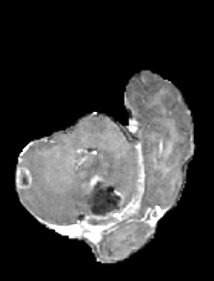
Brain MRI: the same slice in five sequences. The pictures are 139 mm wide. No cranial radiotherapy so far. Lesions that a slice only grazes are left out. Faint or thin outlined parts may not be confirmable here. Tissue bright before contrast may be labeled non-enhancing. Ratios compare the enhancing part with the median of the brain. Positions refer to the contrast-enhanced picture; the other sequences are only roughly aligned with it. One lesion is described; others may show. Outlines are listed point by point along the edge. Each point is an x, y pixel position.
T1-weighted post-gadolinium image.
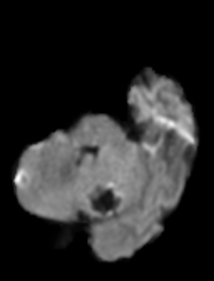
Diffusion-weighted image.
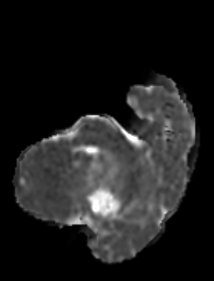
ADC map.
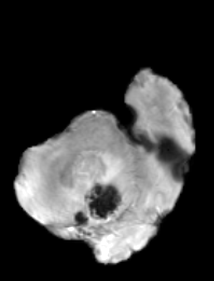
Susceptibility-weighted image.
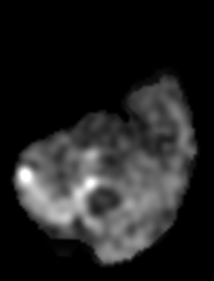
Arterial spin labeling perfusion image.
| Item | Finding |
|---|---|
| Lesion | enhancing metastasis in the right cerebellar hemisphere, 17 × 13 mm, rim-enhancing; outline 16,167 27,167 32,173 32,186 29,190 20,190 16,187 |
| ADC | ratio 1.0 |
| Perfusion | ratio 2.0 |